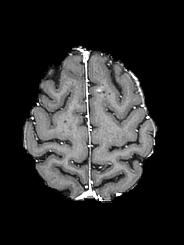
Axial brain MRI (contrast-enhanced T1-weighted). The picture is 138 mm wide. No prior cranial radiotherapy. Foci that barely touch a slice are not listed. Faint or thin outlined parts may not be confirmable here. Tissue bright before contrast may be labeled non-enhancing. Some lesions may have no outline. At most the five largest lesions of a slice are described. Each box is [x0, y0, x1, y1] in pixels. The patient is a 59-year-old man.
An enhancing lesion in the left frontal lobe measures 6 × 4 mm. Position: box [96, 86, 103, 92].